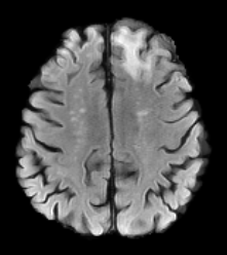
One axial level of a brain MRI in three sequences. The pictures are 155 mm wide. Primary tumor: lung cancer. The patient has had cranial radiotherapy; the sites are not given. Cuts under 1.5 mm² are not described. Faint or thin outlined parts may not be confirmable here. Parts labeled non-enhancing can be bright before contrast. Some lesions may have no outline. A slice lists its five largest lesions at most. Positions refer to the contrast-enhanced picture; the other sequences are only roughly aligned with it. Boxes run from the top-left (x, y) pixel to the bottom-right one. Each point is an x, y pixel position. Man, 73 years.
T2 FLAIR image.
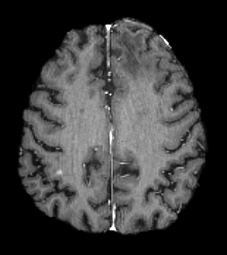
Post-contrast T1-weighted image.
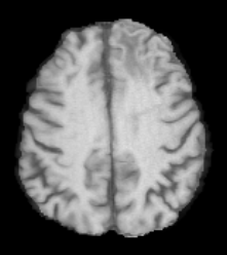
Pre-contrast T1-weighted image.
Findings: Two lesions are outlined on this slice. An enhancing nodule, 6 × 5 mm, lies in the right parietal lobe. Location in the picture: box (55, 168) to (63, 176). A plaque-like enhancing deposit, 11 mm from end to end in two parts, lies over the left frontal region. Position: parts at (160, 35) and box (168, 45) to (171, 47).
Impression: Multiple brain metastases.